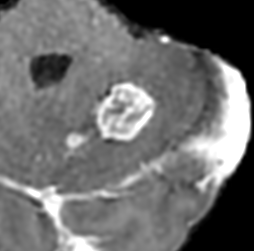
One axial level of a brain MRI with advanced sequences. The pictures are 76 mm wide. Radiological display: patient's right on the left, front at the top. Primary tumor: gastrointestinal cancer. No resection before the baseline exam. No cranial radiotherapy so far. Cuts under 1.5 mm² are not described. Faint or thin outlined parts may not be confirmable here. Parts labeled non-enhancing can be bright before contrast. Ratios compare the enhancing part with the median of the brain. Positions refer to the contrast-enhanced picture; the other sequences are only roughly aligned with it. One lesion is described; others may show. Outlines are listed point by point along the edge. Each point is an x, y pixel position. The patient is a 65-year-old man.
Post-contrast T1-weighted image.
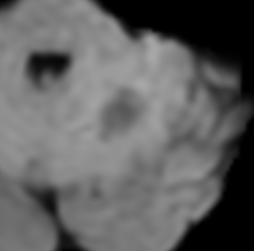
Diffusion-weighted image.
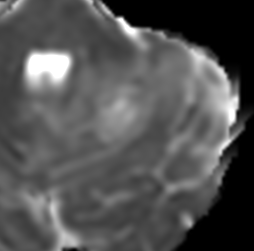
ADC map.
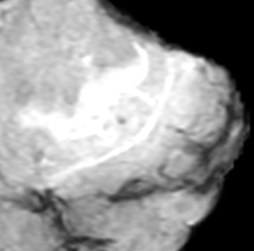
Susceptibility-weighted image.
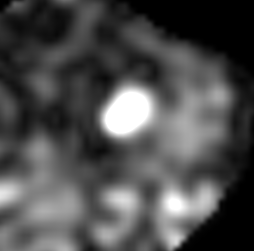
Arterial spin labeling perfusion image.
- An enhancing mass, 20 × 17 mm, lies in the left posterior fossa. It is partly non-enhancing. Location in the picture: outline 120,81 142,86 159,101 151,122 127,143 100,137 95,122 100,101.
- The ADC of the enhancing part is about 1.5 times that of brain.
- There is no marked susceptibility signal loss in it.
- The ASL signal of the enhancing part is about 2.7 times that of brain.